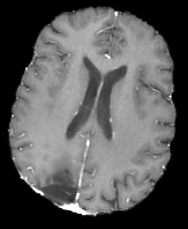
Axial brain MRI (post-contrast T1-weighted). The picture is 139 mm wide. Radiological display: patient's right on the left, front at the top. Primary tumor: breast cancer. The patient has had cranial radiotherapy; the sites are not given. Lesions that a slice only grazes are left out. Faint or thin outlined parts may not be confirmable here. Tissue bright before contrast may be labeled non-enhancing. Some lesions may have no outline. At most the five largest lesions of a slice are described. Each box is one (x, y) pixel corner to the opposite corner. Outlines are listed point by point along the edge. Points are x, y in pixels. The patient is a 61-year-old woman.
{"cavity": "in the right parieto-occipital region, 26 × 22 mm; outline 67,174 76,183 77,197 73,204 57,202 43,193 54,178 63,177", "lesion 1": "enhancing tissue at the cavity margin in the right parieto-occipital region, 3 mm, faint; box (50, 180) to (53, 184)"}